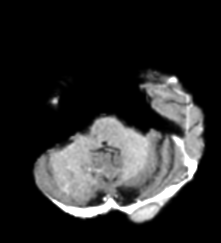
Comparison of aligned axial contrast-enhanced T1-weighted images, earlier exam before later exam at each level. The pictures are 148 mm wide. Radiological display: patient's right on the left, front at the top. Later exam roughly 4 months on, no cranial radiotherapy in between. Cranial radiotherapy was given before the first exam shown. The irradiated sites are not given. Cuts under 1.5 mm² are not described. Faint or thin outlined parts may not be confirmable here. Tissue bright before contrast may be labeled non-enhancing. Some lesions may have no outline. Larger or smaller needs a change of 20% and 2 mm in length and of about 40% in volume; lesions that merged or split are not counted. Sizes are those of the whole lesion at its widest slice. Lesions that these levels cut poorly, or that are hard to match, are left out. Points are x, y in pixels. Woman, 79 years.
Level 1, earlier: lesion in the brainstem, 9 mm, faint, (103, 142).
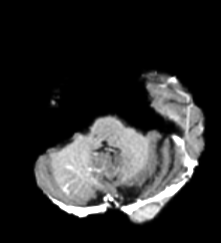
Level 1, later: the lesion in the brainstem has a surgical cavity outlined in its place, with 4 mm of enhancing tissue at its margin, (100, 140).
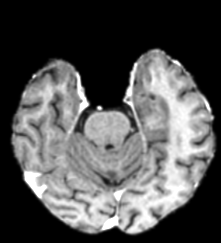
Level 2, earlier: lesion in the left temporal lobe, 3 mm, (200, 133).
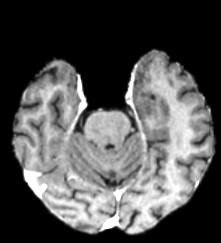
Level 2, later: the lesion in the left temporal lobe measures 3 mm against 3 mm before (volume 0.008 to 0.004 mL), (200, 132).
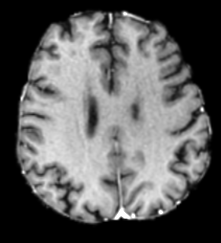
Level 3, earlier: lesion in the right frontal lobe, 4 mm, faint, (55, 52).
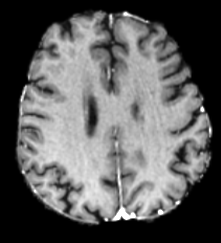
Level 3, later: the lesion in the right frontal lobe measures 4 mm, previously 4 mm (volume 0.02 to 0.02 mL), (54, 50).
Among the lesions described: one replaced by a cavity.